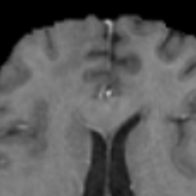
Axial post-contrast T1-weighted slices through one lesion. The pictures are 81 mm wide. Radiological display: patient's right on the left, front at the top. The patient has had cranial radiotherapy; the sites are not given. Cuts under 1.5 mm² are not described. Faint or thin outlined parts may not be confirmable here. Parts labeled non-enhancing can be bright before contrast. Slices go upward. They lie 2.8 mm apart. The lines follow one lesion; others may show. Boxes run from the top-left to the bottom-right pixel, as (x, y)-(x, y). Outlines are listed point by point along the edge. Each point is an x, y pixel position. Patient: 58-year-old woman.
Slice 1: the lesion has no outline here.
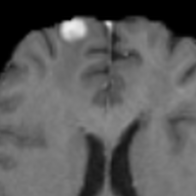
Slice 2: 13 × 11 mm, outline (76, 17) (86, 19) (88, 35) (81, 41) (64, 42) (59, 36) (59, 26) (63, 20).
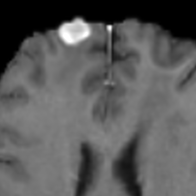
Slice 3: 15 × 12 mm, outline (75, 18) (82, 18) (92, 25) (93, 35) (77, 47) (66, 47) (59, 40) (57, 29) (60, 25) (69, 23).
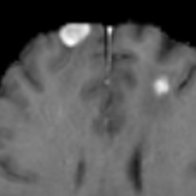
Slice 4: 14 × 11 mm, outline (65, 23) (88, 23) (90, 25) (88, 40) (78, 44) (76, 47) (66, 47) (59, 40) (59, 29).
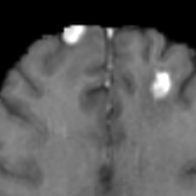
Slice 5: 11 × 8 mm, outline (70, 25) (86, 25) (86, 35) (74, 47) (70, 47) (62, 39) (64, 29).
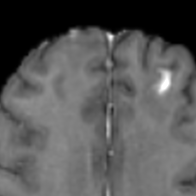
Slice 6: 4 mm, faint, box (70, 30)-(78, 37).
{"lesion": "metastasis in the right frontal lobe", "size": "15 × 12 mm axial, 14 mm high, 1.1 mL"}